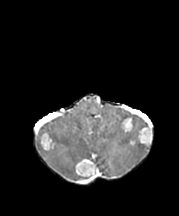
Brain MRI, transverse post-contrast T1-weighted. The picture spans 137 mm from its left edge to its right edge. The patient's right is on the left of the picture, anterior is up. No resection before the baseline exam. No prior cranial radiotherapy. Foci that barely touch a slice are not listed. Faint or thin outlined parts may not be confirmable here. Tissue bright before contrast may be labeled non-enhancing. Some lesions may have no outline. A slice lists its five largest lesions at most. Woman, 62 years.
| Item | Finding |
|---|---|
| Lesions on this slice | 4 |
| Lesion 1 | metastatic lesion in the right cerebellar hemisphere, 15 × 11 mm |
| Lesion 2 | enhancing metastasis in the right cerebellar hemisphere, 33 × 16 mm in two parts |
| Lesion 3 | enhancing lesion in the left cerebellar hemisphere, 21 × 10 mm in two parts |
| Lesion 4 | enhancing metastasis in the left cerebellar hemisphere, 14 × 12 mm |